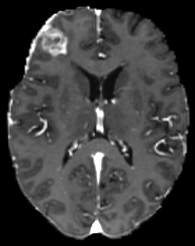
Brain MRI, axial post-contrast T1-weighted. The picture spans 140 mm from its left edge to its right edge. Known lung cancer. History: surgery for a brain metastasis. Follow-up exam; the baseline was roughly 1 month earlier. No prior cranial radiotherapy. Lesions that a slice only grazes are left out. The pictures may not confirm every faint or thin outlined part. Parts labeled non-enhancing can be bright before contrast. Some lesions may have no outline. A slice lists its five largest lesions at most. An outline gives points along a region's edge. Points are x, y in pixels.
{"cavity": "in the right frontal lobe, 21 × 15 mm; outline (49, 27) (58, 29) (64, 37) (64, 48) (55, 56) (47, 53) (45, 40) (43, 39) (43, 30) (48, 29)", "lesion 1": "enhancing tissue at the cavity margin in the right frontal lobe, 24 × 20 mm in five parts; largest parts at outline (43, 33) (43, 38) (45, 39) (45, 45) (47, 47) (47, 52) (45, 52) (44, 50) (42, 50) (42, 47) (40, 46) (40, 40) (42, 39) (42, 38) (40, 36) (42, 35) and outline (49, 24) (51, 24) (52, 27) (51, 27) (49, 29) (46, 29) (46, 27) (48, 26) and outline (63, 36) (68, 37) (67, 52) (66, 54) (60, 54) (56, 56) (63, 48)"}